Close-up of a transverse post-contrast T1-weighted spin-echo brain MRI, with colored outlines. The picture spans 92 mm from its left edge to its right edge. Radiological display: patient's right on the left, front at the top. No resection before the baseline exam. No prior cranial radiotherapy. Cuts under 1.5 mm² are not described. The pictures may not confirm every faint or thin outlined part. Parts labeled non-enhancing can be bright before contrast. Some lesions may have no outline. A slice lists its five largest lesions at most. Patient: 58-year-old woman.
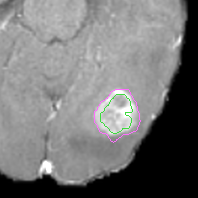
Magenta: tumor; green: non-enhancing core.
{"lesion 1": "metastasis near the tentorium on the left, 25 × 21 mm, rim-enhancing"}